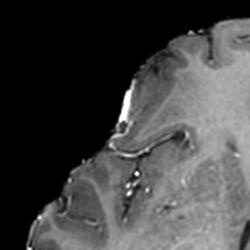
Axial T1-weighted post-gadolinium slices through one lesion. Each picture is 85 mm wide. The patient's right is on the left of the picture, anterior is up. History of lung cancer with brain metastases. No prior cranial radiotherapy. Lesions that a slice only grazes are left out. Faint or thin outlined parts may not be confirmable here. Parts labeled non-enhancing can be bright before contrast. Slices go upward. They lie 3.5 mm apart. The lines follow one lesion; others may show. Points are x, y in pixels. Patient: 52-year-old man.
Slice 1: the lesion has no outline here.
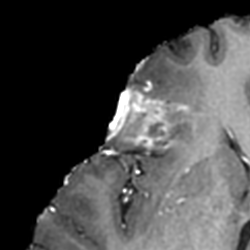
Slice 2: 25 × 23 mm, (141, 111).
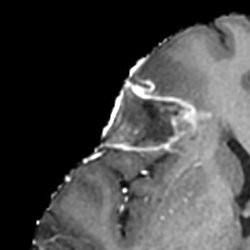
Slice 3: 35 × 26 mm, (189, 119).
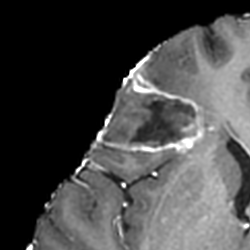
Slice 4: 35 mm long and up to 7 mm thick, (192, 133).
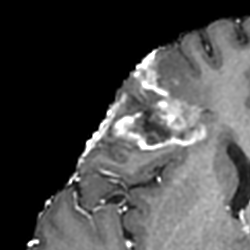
Slice 5: 32 × 28 mm, (182, 119).
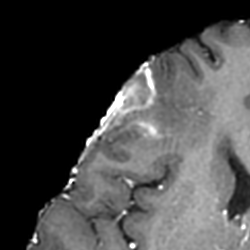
Slice 6: 25 × 15 mm, (143, 117).
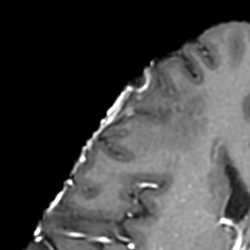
Slice 7: the lesion has no outline here.
Findings: There is enhancing tissue at the cavity margin in the right fronto-insular region. It extends over 35 mm in the axial plane and 20 mm in height; volume 4.1 mL.